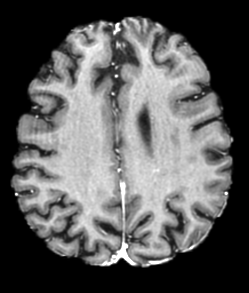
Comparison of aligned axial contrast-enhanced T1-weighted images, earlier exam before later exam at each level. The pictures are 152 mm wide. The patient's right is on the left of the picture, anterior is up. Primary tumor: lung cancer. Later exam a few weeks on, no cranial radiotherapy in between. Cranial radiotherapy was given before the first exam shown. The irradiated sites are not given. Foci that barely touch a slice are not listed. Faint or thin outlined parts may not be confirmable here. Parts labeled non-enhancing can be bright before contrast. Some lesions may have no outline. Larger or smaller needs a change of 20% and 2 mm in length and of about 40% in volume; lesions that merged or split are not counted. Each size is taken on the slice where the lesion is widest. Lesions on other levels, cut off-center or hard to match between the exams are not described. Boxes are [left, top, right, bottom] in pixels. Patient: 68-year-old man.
Level 1, earlier: lesion in the left frontoparietal region, 7 mm, faint, box [151, 168, 159, 176].
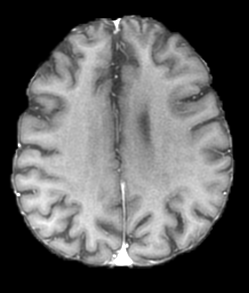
Level 1, later: the lesion in the left frontoparietal region is not outlined any more (7 mm before).
Findings: Outlined metastases on the whole exam: one earlier, none now. Their total volume went from 0.03 to 0 mL. Among the lesions described: one no longer outlined.
Impression: Lesion in the left frontoparietal region: no longer outlined.